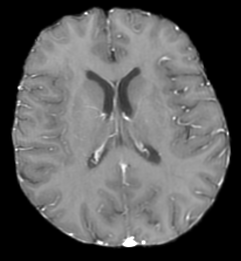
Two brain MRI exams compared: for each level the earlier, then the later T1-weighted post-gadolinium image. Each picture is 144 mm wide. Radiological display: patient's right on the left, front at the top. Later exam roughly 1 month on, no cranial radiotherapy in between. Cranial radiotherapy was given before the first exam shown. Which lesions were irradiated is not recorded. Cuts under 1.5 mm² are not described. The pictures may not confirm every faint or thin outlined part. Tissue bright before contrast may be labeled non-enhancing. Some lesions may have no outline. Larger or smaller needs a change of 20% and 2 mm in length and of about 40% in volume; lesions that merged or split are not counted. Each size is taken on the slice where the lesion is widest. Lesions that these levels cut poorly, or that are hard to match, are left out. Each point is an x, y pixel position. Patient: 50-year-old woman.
Level 1, earlier: no lesion outlined.
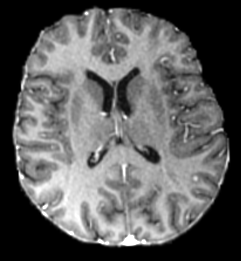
Level 1, later: the lesion in the left temporoparietal region is new, measuring 5 mm, (195, 178).
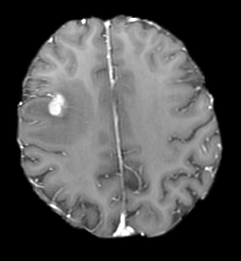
Level 2, earlier: lesion in the right frontal lobe, 17 mm, (58, 104).
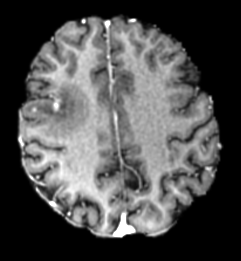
Level 2, later: the lesion in the right frontal lobe has a volume of 0.54 mL, previously 1.8 mL, parts at (55, 106) and (41, 102).
Among the lesions described: one new.